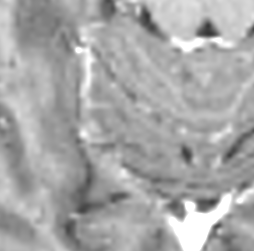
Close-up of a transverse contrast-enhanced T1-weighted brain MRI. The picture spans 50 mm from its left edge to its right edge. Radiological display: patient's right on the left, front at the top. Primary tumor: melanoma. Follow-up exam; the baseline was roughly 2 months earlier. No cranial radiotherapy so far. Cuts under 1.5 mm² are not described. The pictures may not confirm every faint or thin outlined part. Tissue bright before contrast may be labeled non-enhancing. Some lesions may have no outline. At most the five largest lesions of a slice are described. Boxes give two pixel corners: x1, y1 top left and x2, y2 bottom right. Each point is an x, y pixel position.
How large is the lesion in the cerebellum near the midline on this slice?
About 5 mm.
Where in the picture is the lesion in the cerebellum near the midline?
Box x1=208 y1=129 x2=230 y2=144.